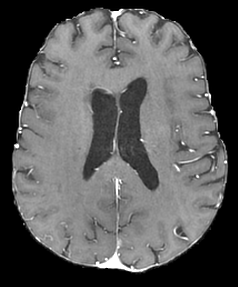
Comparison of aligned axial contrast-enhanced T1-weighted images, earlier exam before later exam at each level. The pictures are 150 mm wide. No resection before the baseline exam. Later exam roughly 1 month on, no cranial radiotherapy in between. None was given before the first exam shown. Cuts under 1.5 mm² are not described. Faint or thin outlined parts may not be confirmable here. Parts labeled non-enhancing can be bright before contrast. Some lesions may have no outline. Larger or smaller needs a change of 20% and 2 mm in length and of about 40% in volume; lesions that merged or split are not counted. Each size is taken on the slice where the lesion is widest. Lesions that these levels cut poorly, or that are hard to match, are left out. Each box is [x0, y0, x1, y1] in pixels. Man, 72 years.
Level 1, earlier: lesion in the paramedian parieto-occipital region, 7 mm, box [118, 238, 122, 249].
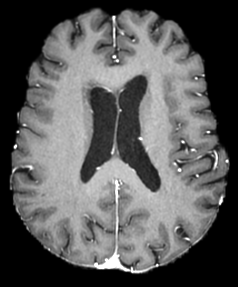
Level 1, later: the lesion in the paramedian parieto-occipital region has no outline now; it measured 7 mm.
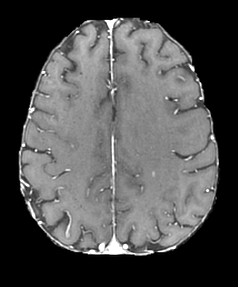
Level 2, earlier: lesion in the left frontoparietal region, 5 mm, faint, box [151, 170, 156, 178].
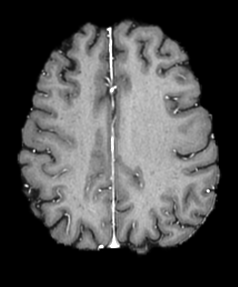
Level 2, later: the lesion in the left frontoparietal region has no outline now; it measured 5 mm.
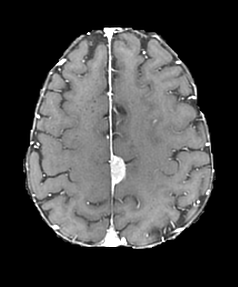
Level 3, earlier: lesion in the left frontoparietal region, 19 mm, box [111, 155, 127, 183]; lesion in the left frontal lobe, 4 mm, faint, box [153, 119, 158, 124].
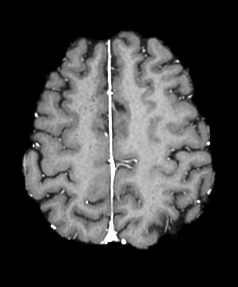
Level 3, later: the lesion in the left frontoparietal region measures 16 mm, previously 19 mm (volume 2.0 to 0.17 mL), box [112, 158, 114, 178]; the lesion in the left frontal lobe is no longer outlined (previously 4 mm).
{"changes": "three no longer outlined"}